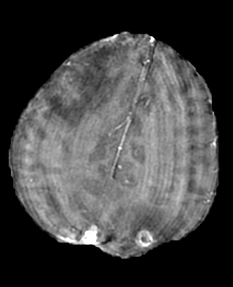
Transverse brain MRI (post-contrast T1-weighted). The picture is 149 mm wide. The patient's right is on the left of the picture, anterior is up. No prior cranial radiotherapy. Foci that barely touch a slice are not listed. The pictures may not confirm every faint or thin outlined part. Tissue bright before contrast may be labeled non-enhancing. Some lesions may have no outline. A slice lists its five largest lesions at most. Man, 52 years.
There is a metastasis in the left parieto-occipital region, measuring 13 × 12 mm. A non-enhancing core lies within it.